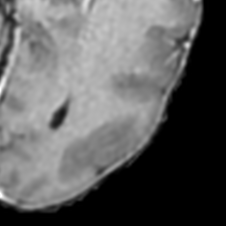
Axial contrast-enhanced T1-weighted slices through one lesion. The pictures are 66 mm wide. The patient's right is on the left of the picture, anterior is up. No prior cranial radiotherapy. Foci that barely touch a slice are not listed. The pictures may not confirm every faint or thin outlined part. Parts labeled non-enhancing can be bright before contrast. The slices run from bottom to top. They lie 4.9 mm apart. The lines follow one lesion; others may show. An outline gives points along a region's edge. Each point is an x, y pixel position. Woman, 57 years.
Slice 1: the lesion has no outline here.
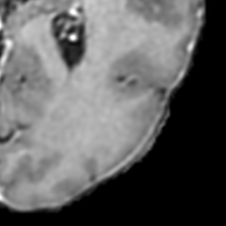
Slice 2: 28 mm from end to end in three parts, faint, parts at outline 84,182 89,183 86,189 83,187 and outline 138,143 142,143 143,144 143,148 124,167 121,168 118,171 113,173 109,177 107,177 105,179 98,179 98,175 101,172 105,172 115,162 121,159 125,155 129,155 131,153 132,148 134,148 136,146 136,144 and outline 152,123 155,123 155,131 147,136 148,125.
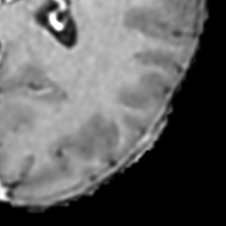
Slice 3: 38 mm from end to end in five parts, faint, largest parts at outline 84,184 87,186 80,194 76,196 66,196 70,191 74,191 80,188 and outline 153,124 154,128 152,133 157,137 155,143 151,147 145,144 142,148 137,148 136,142 146,133 148,127 and outline 163,107 165,108 165,111 160,117 160,119 156,121 155,116 160,110 160,108.
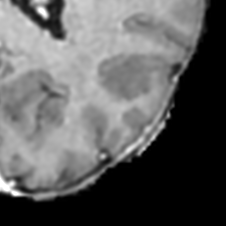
Slice 4: 32 mm from end to end in two parts, parts at outline 91,177 94,177 94,180 92,182 84,184 87,179 89,179 and outline 159,113 160,119 158,122 160,124 163,124 164,127 159,129 156,125 146,136 144,141 148,144 148,148 142,152 141,149 138,146 129,155 118,160 117,156 127,146 134,143 136,139 143,134 143,130 153,121 156,114.
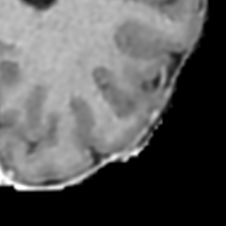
Slice 5: 41 mm from end to end in three parts, parts at outline 92,167 97,169 76,184 70,184 55,192 47,190 48,184 59,184 and outline 136,134 142,134 137,144 137,146 142,149 138,155 128,160 119,158 106,165 100,164 101,160 105,160 124,149 and outline 157,107 160,108 160,114 156,118 155,122 150,123 148,121 148,115.
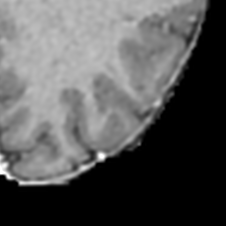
Slice 6: 31 mm from end to end in three parts, parts at outline 91,163 95,163 95,167 89,168 85,172 80,172 77,176 66,180 63,184 47,183 49,179 59,177 65,172 77,172 80,167 and outline 103,153 107,154 107,158 104,160 99,160 98,156 and outline 137,129 140,130 134,140 131,143 125,143 124,139.
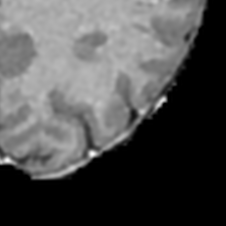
Slice 7: 29 mm from end to end in two parts, parts at outline 79,160 83,161 83,167 78,168 73,172 63,175 57,179 41,179 48,172 59,172 65,167 75,164 and outline 123,131 129,132 129,135 127,136 123,141 119,143 113,144 111,148 106,148 106,145 107,144 111,143 112,142 112,140.
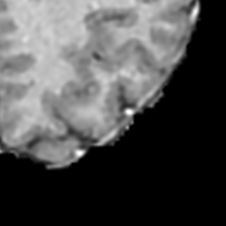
Slice 8: the lesion has no outline here.
There is a sheet-like enhancing lesion over the left parieto-occipital region. It extends over 41 mm in the axial plane and 33 mm in height; volume 1.1 mL.